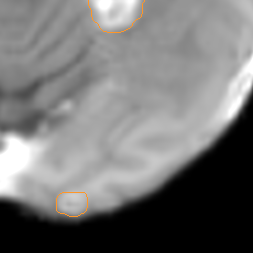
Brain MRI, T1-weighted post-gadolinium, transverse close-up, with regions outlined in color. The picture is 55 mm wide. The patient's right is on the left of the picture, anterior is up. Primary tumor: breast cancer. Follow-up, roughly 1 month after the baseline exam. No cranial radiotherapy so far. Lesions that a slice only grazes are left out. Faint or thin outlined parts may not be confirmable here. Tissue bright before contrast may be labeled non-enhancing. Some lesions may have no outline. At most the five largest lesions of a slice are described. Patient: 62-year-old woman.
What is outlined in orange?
There is a faint lesion near the tentorium on the left, measuring 7 × 6 mm. An enhancing lesion near the tentorium on the left measures 12 × 8 mm in the part shown.